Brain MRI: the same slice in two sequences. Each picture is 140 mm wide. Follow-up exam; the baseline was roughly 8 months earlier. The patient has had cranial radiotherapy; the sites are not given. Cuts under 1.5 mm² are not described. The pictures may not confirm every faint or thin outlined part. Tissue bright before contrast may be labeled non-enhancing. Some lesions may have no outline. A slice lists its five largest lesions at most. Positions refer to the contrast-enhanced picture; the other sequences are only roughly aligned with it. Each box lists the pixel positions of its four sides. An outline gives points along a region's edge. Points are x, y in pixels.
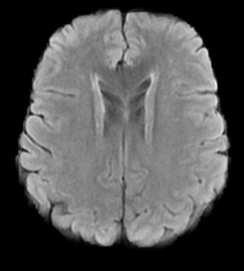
T2 FLAIR image.
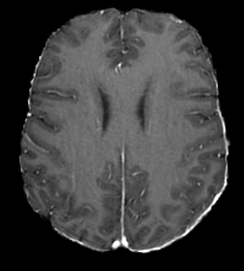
Post-contrast T1-weighted image.
Three metastases lie at this level. Over the right frontotemporal region there is a thin, surface-based enhancing metastasis, 34 mm from end to end in five parts. Location in the picture: largest parts at box left=28, top=97, right=31, bottom=109 and box left=33, top=72, right=37, bottom=78 and outline (44, 51) (44, 56) (42, 57) (41, 64) (39, 65) (39, 69) (36, 70) (35, 67) (39, 61) (39, 58) (41, 56) (41, 54). Over the right parieto-occipital region there is a thin, surface-based enhancing metastasis, 31 mm long and up to 3 mm thick. In the picture: outline (55, 227) (61, 230) (62, 232) (67, 234) (69, 236) (72, 236) (75, 238) (78, 238) (83, 242) (93, 247) (100, 248) (102, 250) (104, 251) (96, 251) (95, 250) (92, 250) (89, 247) (81, 245) (74, 241) (72, 241) (61, 234) (59, 234) (59, 233) (55, 230). Over the left cerebral hemisphere there is a thin, surface-based enhancing metastasis, 112 mm long and up to 3 mm thick. Position: outline (213, 73) (217, 74) (219, 109) (225, 122) (226, 138) (228, 141) (228, 154) (226, 157) (228, 160) (228, 178) (226, 181) (228, 184) (208, 213) (188, 234) (170, 245) (166, 245) (160, 250) (140, 253) (140, 248) (163, 244) (184, 232) (202, 213) (223, 185) (225, 179) (226, 154) (223, 141) (223, 128) (216, 111) (217, 86) (214, 82).